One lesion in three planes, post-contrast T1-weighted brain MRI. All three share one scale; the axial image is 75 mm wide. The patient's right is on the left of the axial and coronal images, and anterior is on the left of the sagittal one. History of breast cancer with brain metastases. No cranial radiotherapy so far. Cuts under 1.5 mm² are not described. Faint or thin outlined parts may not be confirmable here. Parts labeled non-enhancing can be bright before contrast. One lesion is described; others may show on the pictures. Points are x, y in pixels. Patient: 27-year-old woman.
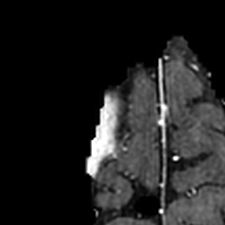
Axial: 29 × 9 mm, (103, 145).
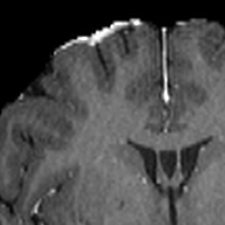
Coronal: 26 mm from end to end in two parts, parts at (59, 49) and (96, 38).
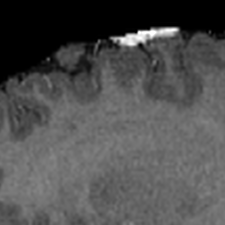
Sagittal: 22 mm long and up to 4 mm thick, (140, 37).
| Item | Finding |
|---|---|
| Lesion | thin, surface-based enhancing metastasis over the right frontal region |
| Size | 29 mm in the axial plane and 12 mm in height, 0.88 mL |